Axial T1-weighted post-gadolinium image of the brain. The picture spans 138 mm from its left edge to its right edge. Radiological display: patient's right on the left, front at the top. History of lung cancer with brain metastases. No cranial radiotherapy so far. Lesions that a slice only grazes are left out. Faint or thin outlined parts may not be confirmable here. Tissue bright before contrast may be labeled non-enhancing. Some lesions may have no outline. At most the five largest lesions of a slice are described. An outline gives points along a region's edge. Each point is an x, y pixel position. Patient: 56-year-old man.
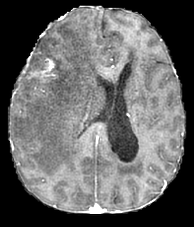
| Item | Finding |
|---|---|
| Cavity | in the right fronto-insular region, 23 × 18 mm; outline 41,47 43,54 48,56 49,60 54,61 57,70 52,76 37,79 31,73 35,67 35,53 |
| Lesion 1 | enhancement along the surgical cavity in the right frontal lobe, 22 × 14 mm in four parts; largest parts at outline 31,71 34,78 28,81 26,79 26,76 30,75 29,73 and outline 42,70 45,70 45,72 42,72 and outline 55,74 55,76 52,77 52,75 |